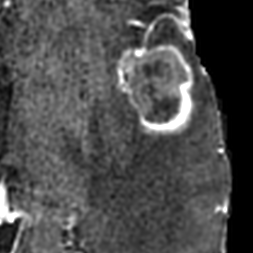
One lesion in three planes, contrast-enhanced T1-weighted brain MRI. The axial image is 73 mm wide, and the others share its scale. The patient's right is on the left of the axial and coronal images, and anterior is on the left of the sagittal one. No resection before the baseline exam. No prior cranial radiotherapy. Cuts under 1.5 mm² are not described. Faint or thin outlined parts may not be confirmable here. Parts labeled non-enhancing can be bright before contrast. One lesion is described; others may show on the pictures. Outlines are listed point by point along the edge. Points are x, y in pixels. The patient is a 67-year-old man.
Axial: 29 × 22 mm, outline (139, 45) (177, 45) (196, 78) (191, 119) (176, 135) (148, 135) (115, 86) (116, 60).
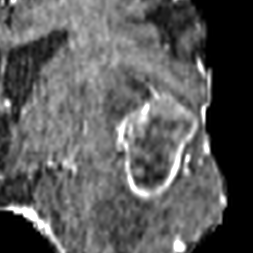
Coronal: 32 × 23 mm, outline (160, 95) (178, 98) (199, 126) (170, 191) (142, 202) (122, 176) (114, 126).
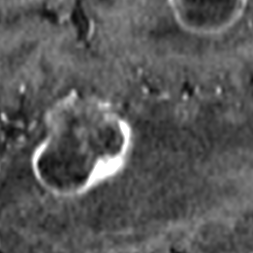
Sagittal: 32 × 28 mm, outline (66, 95) (112, 105) (136, 131) (136, 146) (120, 176) (60, 202) (32, 177) (30, 155) (44, 135) (44, 112).
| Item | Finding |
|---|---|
| Lesion | ring-enhancing metastasis in the left cerebral hemisphere |
| Size | 29 × 22 mm axial, 30 mm high, 9.3 mL |
| Non-enhancing core | 37% |